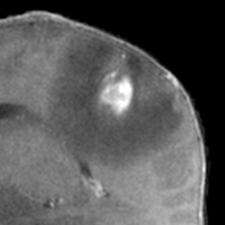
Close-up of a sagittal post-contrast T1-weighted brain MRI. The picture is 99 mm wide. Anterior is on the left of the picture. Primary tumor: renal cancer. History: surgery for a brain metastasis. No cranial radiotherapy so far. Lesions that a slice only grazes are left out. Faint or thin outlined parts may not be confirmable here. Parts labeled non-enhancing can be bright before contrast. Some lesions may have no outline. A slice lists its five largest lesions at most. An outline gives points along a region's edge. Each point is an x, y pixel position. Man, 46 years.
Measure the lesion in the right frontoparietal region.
About 22 × 18 mm.
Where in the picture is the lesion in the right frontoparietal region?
Outline (110, 70) (117, 70) (121, 76) (129, 75) (135, 84) (132, 107) (121, 118) (114, 118) (97, 102) (103, 78).
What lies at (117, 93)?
An enhancing mass in the right frontoparietal region measures 22 × 18 mm.